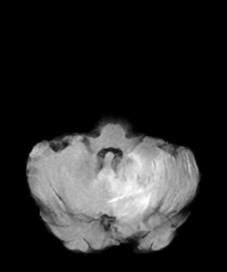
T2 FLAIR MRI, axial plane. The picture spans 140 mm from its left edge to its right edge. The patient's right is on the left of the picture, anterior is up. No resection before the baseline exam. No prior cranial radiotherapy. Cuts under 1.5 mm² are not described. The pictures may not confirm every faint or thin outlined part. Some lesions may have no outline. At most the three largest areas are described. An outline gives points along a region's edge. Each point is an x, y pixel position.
Findings: Edema of 50 × 40 mm surrounds a 17 × 13 mm lesion in the left posterior fossa. Extent of the bright signal: outline 131,151 146,156 155,156 161,151 168,156 170,176 168,187 156,205 127,222 114,216 106,204 109,193 95,181 101,171 116,173 129,161 126,154, leaving out outline 146,168 156,171 158,177 150,188 139,190 134,186 134,179.
Impression: Perilesional edema.